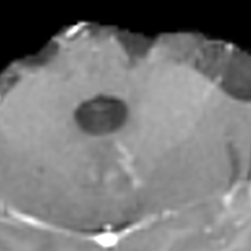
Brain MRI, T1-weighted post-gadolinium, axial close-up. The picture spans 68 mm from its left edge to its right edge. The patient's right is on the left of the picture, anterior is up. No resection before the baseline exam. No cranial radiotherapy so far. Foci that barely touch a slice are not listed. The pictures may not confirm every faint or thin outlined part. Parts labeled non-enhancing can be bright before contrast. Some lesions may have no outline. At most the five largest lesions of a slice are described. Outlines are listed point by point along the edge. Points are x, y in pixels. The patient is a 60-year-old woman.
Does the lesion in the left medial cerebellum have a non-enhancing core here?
No non-enhancing core is outlined in it.
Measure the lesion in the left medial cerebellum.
About 15 × 5 mm.
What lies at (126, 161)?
An enhancing lesion in the left medial cerebellum measures 15 × 5 mm.